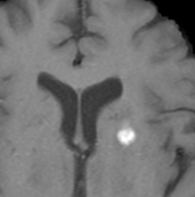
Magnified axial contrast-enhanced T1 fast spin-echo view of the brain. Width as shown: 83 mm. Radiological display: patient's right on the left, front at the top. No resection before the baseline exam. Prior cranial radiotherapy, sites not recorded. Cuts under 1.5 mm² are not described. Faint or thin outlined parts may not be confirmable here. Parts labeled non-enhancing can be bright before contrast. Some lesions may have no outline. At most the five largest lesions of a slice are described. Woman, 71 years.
An enhancing metastasis, 13 × 9 mm, lies in the left deep gray matter.